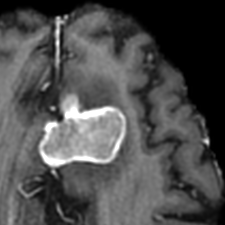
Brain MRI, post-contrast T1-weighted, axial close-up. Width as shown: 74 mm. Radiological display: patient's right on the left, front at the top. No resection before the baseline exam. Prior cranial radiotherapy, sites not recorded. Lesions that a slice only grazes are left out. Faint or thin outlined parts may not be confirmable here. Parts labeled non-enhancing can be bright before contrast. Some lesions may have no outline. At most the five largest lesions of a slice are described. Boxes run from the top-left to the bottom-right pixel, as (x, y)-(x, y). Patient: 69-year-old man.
- In the left frontal lobe there is a metastasis, 32 × 26 mm. It has a part labeled non-enhancing. In the picture: box (40, 94)-(128, 166).